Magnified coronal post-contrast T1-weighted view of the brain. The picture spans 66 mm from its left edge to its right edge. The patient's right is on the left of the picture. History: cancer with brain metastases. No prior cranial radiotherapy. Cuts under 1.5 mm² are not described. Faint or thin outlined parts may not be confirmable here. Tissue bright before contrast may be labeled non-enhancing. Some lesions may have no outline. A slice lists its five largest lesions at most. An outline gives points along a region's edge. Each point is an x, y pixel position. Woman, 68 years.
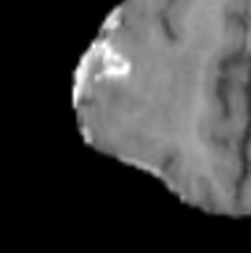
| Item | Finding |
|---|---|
| Lesion 1 | enhancing tissue at the cavity margin in the right frontal lobe, 15 × 11 mm; outline 99,39 110,39 130,57 132,81 128,87 120,82 112,87 108,82 95,81 95,45 |